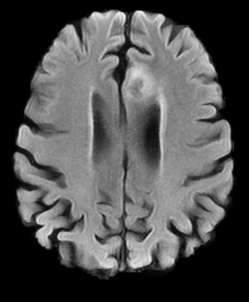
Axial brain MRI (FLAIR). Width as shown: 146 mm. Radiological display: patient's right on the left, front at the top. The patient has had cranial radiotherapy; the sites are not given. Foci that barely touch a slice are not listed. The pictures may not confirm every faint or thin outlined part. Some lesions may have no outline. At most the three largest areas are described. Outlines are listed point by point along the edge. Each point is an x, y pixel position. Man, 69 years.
- Bright signal of 31 × 24 mm, edema or treatment change, lies around a 13 × 11 mm lesion in the left frontal lobe. Extent of the bright signal: outline (135, 64) (144, 64) (163, 83) (166, 99) (163, 109) (153, 98) (146, 105) (130, 104) (124, 99) (124, 81), leaving out outline (134, 80) (142, 80) (144, 83) (141, 100) (133, 100) (128, 94) (128, 85).